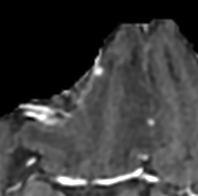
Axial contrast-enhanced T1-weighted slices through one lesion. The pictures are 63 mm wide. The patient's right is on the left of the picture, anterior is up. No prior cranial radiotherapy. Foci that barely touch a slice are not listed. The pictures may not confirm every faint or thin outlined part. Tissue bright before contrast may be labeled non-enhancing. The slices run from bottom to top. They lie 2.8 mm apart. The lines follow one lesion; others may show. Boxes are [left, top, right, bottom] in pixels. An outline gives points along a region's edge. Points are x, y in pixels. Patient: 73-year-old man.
Slice 1: the lesion has no outline here.
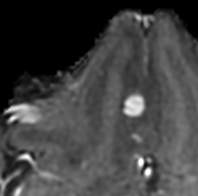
Slice 2: 15 × 7 mm in two parts, parts at outline 131,95 141,95 144,101 140,115 127,115 124,112 126,100 and outline 133,135 141,137 141,141 137,141.
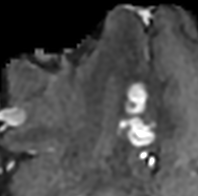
Slice 3: 20 × 11 mm in two parts, parts at outline 136,117 150,126 154,135 152,143 147,146 132,144 128,136 130,128 119,127 120,121 128,121 and outline 138,83 148,97 146,107 138,115 131,115 126,110 132,106 128,93.
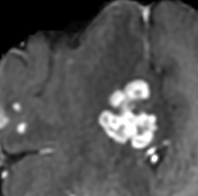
Slice 4: 22 × 18 mm, outline 132,80 149,84 148,113 158,118 145,149 133,149 129,142 117,144 98,123 105,109 117,113 109,98.
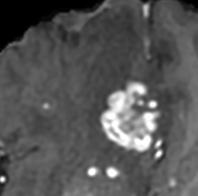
Slice 5: 22 × 18 mm, with a non-enhancing core, outline 134,81 146,87 147,93 142,97 149,102 157,103 147,110 157,114 157,127 151,133 152,143 148,150 140,152 135,148 124,148 109,139 101,122 104,112 110,108 109,96 114,92 124,92.
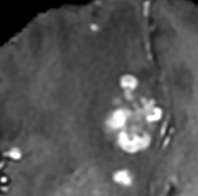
Slice 6: 24 × 18 mm in two parts, parts at outline 143,100 153,100 154,105 162,110 163,115 159,121 146,121 144,115 137,120 134,115 131,116 130,121 126,123 127,132 129,133 130,127 136,126 137,134 140,137 147,135 150,140 147,148 141,148 137,152 126,152 118,145 121,130 111,128 108,122 116,110 141,109 and outline 126,75 137,78 137,87 130,93 129,99 119,82.
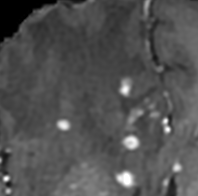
Slice 7: 21 × 7 mm in two parts, parts at box [119, 81, 130, 95] and box [124, 137, 139, 148].
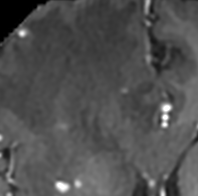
Slice 8: the lesion has no outline here.
- There is an enhancing mass near the midline.
- Overall size: 24 × 18 mm axially, 18 mm craniocaudally; volume 2.3 mL.
- The non-enhancing core makes up 9% of its volume.